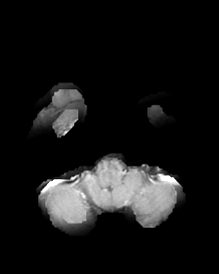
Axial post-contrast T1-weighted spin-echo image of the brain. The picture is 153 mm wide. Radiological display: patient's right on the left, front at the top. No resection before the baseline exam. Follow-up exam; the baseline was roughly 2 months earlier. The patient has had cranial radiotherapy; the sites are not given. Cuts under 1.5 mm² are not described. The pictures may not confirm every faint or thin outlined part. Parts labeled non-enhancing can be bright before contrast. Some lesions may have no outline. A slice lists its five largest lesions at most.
An enhancing lesion, 9 × 8 mm, lies in the right cerebellar hemisphere.